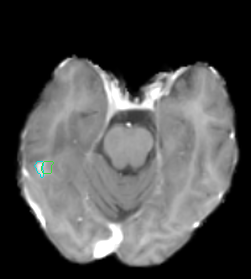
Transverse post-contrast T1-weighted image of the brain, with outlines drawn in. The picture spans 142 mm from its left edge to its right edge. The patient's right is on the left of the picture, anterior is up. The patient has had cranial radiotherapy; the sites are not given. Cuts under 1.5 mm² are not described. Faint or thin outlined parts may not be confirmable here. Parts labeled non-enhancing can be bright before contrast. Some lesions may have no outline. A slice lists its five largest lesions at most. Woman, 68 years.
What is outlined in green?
Postoperative cavity in the right temporal lobe, 8 × 7 mm.
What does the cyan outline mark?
There is enhancement along the surgical cavity in the right temporal lobe, measuring 9 × 5 mm.